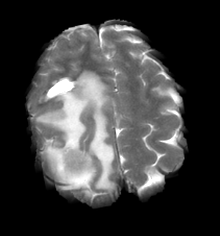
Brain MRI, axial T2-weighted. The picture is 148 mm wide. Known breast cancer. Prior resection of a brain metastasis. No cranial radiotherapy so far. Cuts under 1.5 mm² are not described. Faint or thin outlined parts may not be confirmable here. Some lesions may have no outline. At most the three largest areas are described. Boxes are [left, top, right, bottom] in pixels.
{"edema 1": "92 × 53 mm in the right frontoparietal region; box [37, 71, 120, 208]"}